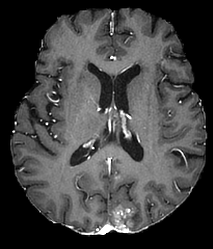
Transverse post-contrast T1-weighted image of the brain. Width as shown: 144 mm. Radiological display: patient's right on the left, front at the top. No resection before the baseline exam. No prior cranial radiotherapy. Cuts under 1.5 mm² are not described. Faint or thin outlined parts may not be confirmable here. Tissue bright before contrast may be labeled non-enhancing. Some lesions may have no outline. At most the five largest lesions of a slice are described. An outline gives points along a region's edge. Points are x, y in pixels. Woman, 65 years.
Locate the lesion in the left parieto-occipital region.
Outline 122,199 137,208 137,213 132,217 134,225 129,233 119,231 111,223 114,205.
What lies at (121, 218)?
In the left parieto-occipital region there is an enhancing lesion, 23 × 19 mm.
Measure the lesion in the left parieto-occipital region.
About 23 × 19 mm.